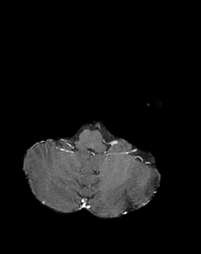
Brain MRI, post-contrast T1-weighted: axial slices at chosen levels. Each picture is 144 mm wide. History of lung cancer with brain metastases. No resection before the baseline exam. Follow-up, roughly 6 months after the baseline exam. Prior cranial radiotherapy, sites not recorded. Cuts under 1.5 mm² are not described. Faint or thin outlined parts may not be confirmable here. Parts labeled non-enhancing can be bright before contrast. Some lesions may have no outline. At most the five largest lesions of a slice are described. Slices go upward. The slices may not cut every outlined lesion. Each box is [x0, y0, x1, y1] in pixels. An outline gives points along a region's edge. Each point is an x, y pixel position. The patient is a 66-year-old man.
Slice 1: No metastasis recorded here.
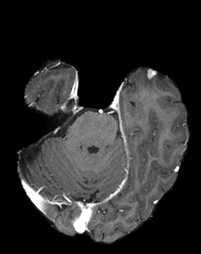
Slice 2: Metastasis in the left temporal lobe, 9 × 8 mm, (151, 72).
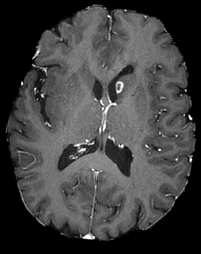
Slice 3: Metastasis in the left deep gray matter, 10 × 8 mm, (118, 85).
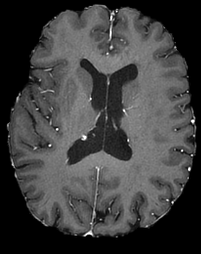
Slice 4: No metastasis is outlined at this level.
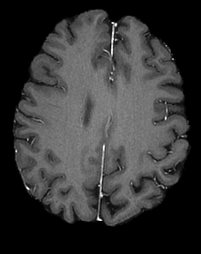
Slice 5: No metastasis is outlined at this level.
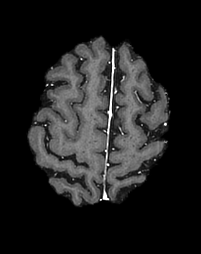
Slice 6: No metastasis recorded here.
Findings: Number of metastases: two; total tumor volume 0.49 mL. The largest by volume lies in the left deep gray matter and measures 10 × 8 mm.
Impression: Multiple brain metastases.